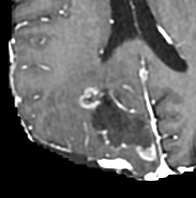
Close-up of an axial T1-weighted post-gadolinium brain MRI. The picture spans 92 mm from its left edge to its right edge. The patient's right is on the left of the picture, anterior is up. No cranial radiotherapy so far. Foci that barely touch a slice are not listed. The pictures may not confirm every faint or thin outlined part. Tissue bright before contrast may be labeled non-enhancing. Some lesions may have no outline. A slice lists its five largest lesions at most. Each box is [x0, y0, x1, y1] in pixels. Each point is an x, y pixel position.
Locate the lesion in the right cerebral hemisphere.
Box [130, 109, 136, 114].
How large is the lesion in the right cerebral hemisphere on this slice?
About 3 mm.
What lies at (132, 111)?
Enhancing tissue at the cavity margin in the right cerebral hemisphere measures 3 mm.